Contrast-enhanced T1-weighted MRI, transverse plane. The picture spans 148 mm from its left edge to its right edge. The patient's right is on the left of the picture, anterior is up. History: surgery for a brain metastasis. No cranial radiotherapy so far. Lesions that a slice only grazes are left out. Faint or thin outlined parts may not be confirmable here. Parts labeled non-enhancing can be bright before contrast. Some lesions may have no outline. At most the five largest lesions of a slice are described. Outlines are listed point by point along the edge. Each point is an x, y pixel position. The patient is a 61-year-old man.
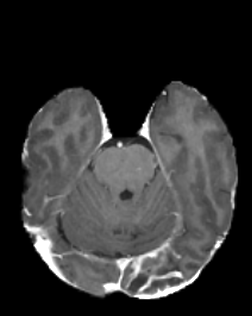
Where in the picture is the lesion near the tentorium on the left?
Outline 156,251 158,252 155,256 146,259 143,263 143,266 145,268 157,266 155,275 149,275 152,271 149,268 147,275 140,274 138,271 131,282 128,282 128,276 133,270 131,267 132,258 148,253 155,253.
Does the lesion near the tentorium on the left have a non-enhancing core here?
No non-enhancing core is outlined in it.